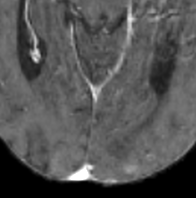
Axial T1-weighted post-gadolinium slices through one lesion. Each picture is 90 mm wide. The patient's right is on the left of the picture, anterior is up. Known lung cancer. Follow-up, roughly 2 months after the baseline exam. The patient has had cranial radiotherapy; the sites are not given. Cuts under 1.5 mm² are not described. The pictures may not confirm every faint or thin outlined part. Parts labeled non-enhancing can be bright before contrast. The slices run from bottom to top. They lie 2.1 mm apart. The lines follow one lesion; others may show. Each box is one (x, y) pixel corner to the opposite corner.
Slice 1: the lesion has no outline here.
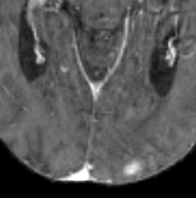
Slice 2: 11 × 8 mm, box (122, 159) to (143, 176).
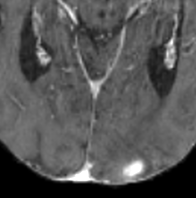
Slice 3: 13 × 9 mm, box (121, 159) to (144, 182).
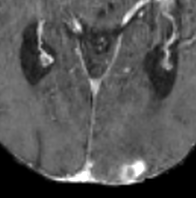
Slice 4: 15 × 11 mm, box (118, 159) to (147, 185).
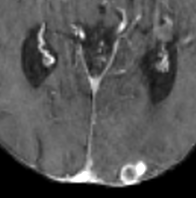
Slice 5: 15 × 12 mm, with a non-enhancing core, box (118, 159) to (147, 185).
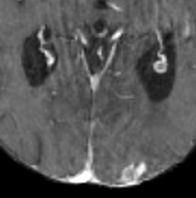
Slice 6: 14 × 10 mm, with a non-enhancing core, box (121, 160) to (147, 185).
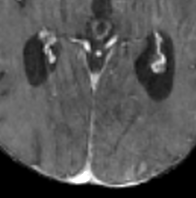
Slice 7: 13 × 8 mm, faint, box (122, 164) to (147, 182).
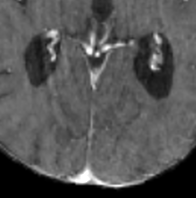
Slice 8: the lesion has no outline here.
The images show an enhancing lesion in the left parieto-occipital region. It measures 15 × 12 mm in the axial plane and 13 mm in total height, with a volume of 1.1 mL. About 6% of the lesion does not enhance.